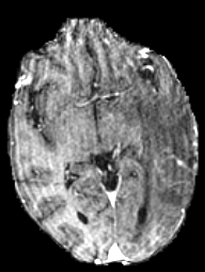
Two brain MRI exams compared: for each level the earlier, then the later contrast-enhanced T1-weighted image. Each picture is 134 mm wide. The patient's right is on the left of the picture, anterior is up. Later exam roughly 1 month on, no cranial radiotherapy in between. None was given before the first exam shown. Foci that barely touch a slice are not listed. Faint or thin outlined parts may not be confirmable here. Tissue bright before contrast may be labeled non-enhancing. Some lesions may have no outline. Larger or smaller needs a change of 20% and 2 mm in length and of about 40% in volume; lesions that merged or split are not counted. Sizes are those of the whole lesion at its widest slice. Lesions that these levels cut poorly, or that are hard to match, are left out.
Level 1, earlier: enhancing tissue at the cavity margin in the left temporal lobe, 30 mm.
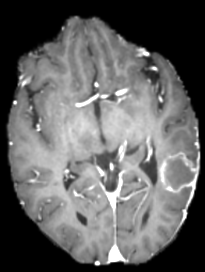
Level 1, later: the enhancing tissue at the cavity margin in the left temporal lobe has a volume of 3.9 mL, previously 1.5 mL.
{"lesions described": 1}